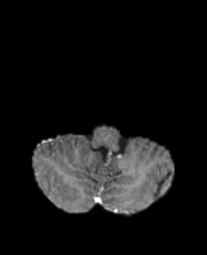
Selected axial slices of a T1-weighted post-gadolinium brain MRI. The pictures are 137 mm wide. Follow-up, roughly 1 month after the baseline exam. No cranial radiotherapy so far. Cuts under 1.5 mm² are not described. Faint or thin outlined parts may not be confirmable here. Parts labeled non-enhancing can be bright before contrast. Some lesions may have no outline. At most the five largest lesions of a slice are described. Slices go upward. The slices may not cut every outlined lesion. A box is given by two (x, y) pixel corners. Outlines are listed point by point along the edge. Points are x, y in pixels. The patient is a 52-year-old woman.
Slice 1: No metastasis is outlined at this level.
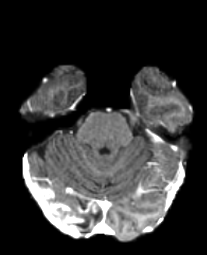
Slice 2: Surgical cavity near the tentorium on the right, 36 × 15 mm; outline (42, 197) (53, 200) (54, 203) (63, 203) (70, 208) (70, 211) (74, 214) (74, 218) (78, 219) (76, 225) (78, 228) (77, 232) (80, 237) (70, 235) (49, 219) (42, 206) (44, 203).
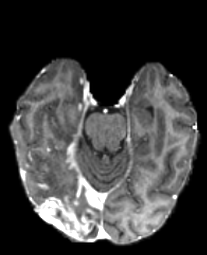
Slice 3: Enhancing tissue at the cavity margin in the right temporo-occipital region, 10 × 4 mm in two parts, parts at outline (47, 199) (50, 204) (43, 207) (42, 202) and (49, 197); surgical cavity near the tentorium on the right, 32 × 18 mm; outline (57, 197) (66, 201) (70, 210) (76, 215) (77, 220) (81, 224) (81, 234) (79, 236) (63, 233) (41, 214) (41, 206) (47, 205) (49, 203) (49, 198).
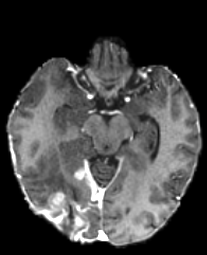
Slice 4: Enhancement along the surgical cavity in the right temporo-occipital region, 16 mm long and up to 4 mm thick, outline (55, 191) (63, 191) (64, 193) (66, 193) (65, 195) (57, 194) (52, 199) (52, 202) (55, 204) (56, 211) (50, 211) (49, 197); surgical cavity near the tentorium on the right, 13 × 12 mm; parts at outline (56, 194) (67, 195) (68, 204) (65, 211) (56, 211) (55, 206) (52, 204) (52, 198) and outline (56, 219) (60, 219) (62, 221) (62, 225) (60, 226) (55, 225).
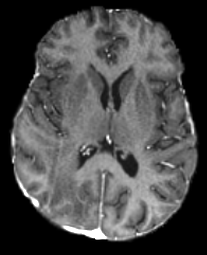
Slice 5: No metastasis recorded here.
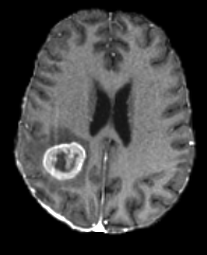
Slice 6: Lesion in the right frontoparietal region, 31 × 26 mm, outline (74, 141) (87, 152) (84, 171) (77, 179) (57, 180) (45, 171) (42, 156) (53, 145).
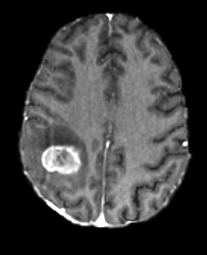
Slice 7: Lesion in the right frontoparietal region, 32 × 24 mm, outline (50, 145) (74, 145) (80, 148) (81, 157) (84, 159) (85, 176) (60, 176) (48, 172) (42, 166) (41, 155).
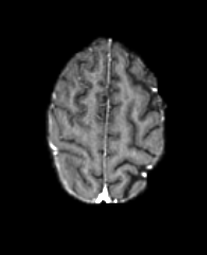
Slice 8: No metastasis is outlined at this level.
One metastasis of 32 × 24 mm (11 mL) lies in the right frontoparietal region. Surgical cavity near the tentorium on the right, 37 × 15 mm, with 0.47 mL of enhancing tissue at its margin.